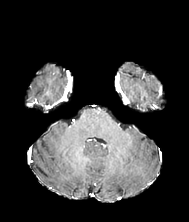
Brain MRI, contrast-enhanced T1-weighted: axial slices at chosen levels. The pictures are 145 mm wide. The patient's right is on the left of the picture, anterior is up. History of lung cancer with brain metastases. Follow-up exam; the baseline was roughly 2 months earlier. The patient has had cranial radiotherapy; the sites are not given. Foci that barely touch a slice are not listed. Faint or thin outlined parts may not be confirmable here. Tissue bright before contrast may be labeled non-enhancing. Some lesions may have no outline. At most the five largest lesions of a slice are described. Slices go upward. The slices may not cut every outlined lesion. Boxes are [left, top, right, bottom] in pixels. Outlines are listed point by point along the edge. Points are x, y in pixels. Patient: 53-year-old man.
Slice 1: No metastasis is outlined at this level.
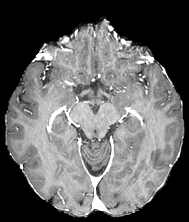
Slice 2: No lesion marked on this slice.
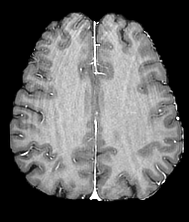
Slice 3: Poorly enhancing lesion in the left frontoparietal region, 4 mm, (160, 110).
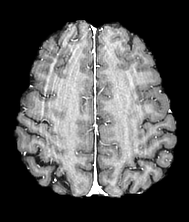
Slice 4: No lesion marked on this slice.
Findings: One metastasis of 4 mm (0.02 mL) lies in the left frontoparietal region.